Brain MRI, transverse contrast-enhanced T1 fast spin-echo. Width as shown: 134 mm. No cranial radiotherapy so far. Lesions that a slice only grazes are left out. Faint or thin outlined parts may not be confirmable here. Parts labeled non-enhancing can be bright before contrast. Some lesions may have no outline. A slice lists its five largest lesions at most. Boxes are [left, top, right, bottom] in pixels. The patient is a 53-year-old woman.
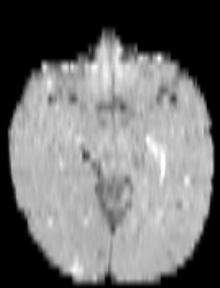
- A metastasis, 9 × 8 mm, lies in the right occipital lobe. In the picture: box [72, 264, 85, 276].
- In the left temporo-occipital region there is a poorly enhancing lesion, 6 × 4 mm. In the picture: box [155, 212, 165, 216].